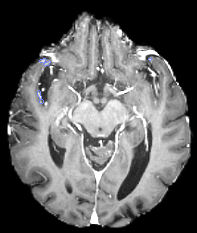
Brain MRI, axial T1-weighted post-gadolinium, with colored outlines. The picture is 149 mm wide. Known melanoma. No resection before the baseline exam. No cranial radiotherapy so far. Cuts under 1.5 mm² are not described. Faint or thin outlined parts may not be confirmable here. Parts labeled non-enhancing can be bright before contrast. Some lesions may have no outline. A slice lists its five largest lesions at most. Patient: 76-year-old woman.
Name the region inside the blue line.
There is a thin, surface-based enhancing metastasis over the right frontotemporal region, measuring 10 mm from end to end in two parts. In the right frontotemporal region there is a metastasis, 5 mm. An enhancing nodule, 5 × 2 mm, lies in the right frontotemporal region. In the left frontotemporal region there is an enhancing metastasis, 2 mm.